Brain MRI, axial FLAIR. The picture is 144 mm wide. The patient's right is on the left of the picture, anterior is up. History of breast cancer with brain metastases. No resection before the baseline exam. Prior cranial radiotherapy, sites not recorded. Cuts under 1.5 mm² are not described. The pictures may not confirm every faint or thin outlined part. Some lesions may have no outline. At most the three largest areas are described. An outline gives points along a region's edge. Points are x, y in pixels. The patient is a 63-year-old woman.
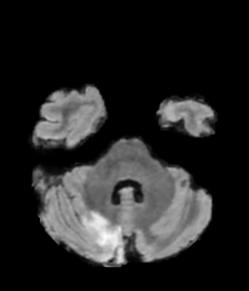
Bright signal of 32 × 20 mm, edema or treatment change, lies around a 13 × 9 mm lesion in the right cerebellar hemisphere. Extent of the bright signal: outline (90, 211) (99, 212) (112, 224) (123, 229) (122, 256) (116, 253) (108, 260) (101, 259) (102, 253) (84, 226) (84, 216), except outline (91, 217) (96, 217) (99, 221) (105, 224) (105, 233) (95, 234) (91, 231) (86, 225).